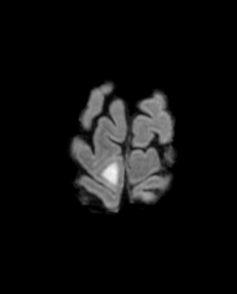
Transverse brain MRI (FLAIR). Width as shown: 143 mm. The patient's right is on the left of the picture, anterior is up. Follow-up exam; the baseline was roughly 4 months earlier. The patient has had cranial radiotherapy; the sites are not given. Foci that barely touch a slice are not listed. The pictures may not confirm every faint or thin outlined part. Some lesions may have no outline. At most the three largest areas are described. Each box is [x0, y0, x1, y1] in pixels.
{"edema 1": "19 × 13 mm; box [99, 158, 120, 189]"}